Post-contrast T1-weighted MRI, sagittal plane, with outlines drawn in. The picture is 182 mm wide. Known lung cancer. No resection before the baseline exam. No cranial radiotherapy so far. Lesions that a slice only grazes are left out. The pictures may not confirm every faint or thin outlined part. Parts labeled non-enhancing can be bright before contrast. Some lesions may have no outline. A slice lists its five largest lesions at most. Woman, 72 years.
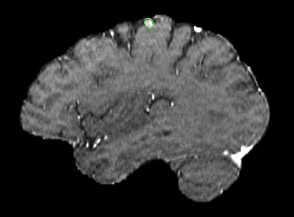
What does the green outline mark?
An enhancing nodule, 6 × 4 mm, lies in the right frontal region.